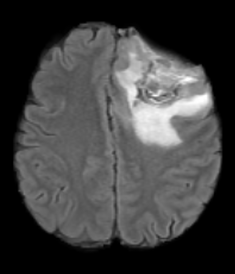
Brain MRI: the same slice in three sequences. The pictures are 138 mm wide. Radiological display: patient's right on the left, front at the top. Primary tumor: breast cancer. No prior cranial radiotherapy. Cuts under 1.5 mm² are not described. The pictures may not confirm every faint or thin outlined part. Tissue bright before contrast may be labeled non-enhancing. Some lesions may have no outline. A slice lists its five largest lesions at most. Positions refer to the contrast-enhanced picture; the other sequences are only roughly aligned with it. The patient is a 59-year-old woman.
FLAIR image.
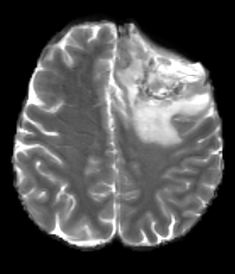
T2-weighted image.
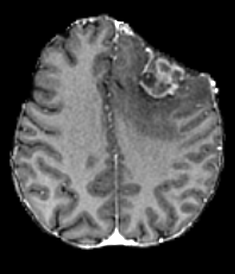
T1-weighted post-gadolinium image.
Postoperative cavity in the left frontal lobe, 33 × 31 mm. T2/FLAIR-bright signal of 70 × 57 mm, edema or treatment change, borders it.